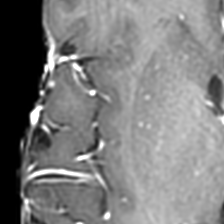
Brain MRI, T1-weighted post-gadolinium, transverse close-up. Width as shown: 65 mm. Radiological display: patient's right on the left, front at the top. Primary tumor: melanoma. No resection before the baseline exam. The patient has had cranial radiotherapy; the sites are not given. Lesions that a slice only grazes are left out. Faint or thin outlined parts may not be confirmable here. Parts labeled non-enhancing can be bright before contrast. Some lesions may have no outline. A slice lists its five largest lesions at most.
- There is an enhancing nodule in the right frontal lobe, measuring 4 mm.